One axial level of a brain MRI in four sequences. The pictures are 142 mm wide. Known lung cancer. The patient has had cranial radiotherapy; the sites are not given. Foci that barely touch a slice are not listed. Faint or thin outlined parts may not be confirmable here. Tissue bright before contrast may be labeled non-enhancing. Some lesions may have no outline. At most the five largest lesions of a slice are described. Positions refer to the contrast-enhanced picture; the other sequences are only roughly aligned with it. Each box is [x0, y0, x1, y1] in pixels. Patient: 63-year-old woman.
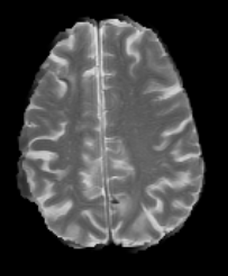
T2-weighted image.
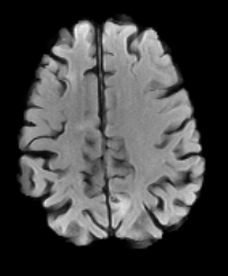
FLAIR image.
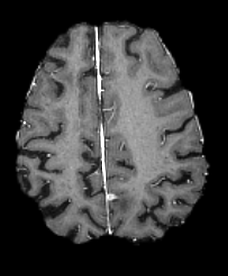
Post-contrast T1-weighted image.
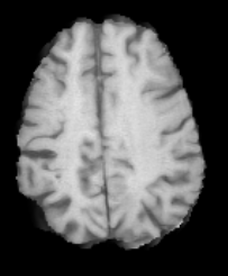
Unenhanced T1-weighted image.
- Two lesions are outlined on this slice.
- A poorly enhancing lesion, 5 mm, lies in the right frontal lobe. In the picture: box [52, 72, 56, 79].
- A metastasis, 7 × 5 mm, lies in the paramedian parietal region. T2/FLAIR-bright signal around it, in keeping with edema, spans 12 × 8 mm. In the picture: box [107, 194, 118, 200].